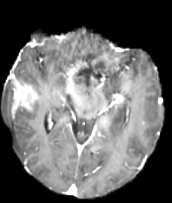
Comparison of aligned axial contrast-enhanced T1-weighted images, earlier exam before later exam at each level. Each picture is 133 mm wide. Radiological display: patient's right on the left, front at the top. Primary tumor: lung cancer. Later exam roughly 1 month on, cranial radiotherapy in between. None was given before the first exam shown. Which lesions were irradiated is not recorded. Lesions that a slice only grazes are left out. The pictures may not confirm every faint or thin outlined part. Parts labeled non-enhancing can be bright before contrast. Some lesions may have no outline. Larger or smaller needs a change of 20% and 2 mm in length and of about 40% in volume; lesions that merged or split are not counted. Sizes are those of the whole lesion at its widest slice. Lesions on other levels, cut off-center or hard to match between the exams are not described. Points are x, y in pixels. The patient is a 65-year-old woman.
Level 1, earlier: lesion in the left temporal lobe, 4 mm, faint, (143, 122).
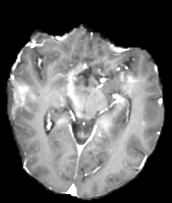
Level 1, later: the lesion in the left temporal lobe measures 4 mm, previously 4 mm (volume 0.02 to 0.02 mL), (143, 122).
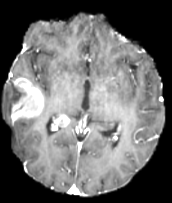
Level 2, earlier: lesion in the right cerebral hemisphere, 16 mm.
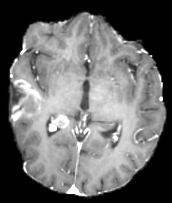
Level 2, later: the lesion in the right cerebral hemisphere shows no clear change in size (15 mm, previously 16 mm).
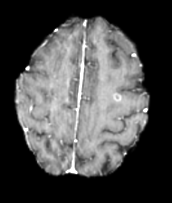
Level 3, earlier: lesion in the left frontal lobe, 9 mm.
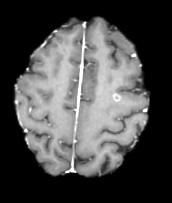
Level 3, later: the lesion in the left frontal lobe measures about the same, 8 mm.
Outlined metastases on the whole exam: three earlier, three now. Their total volume went from 1.2 to 1.2 mL. Among the lesions described: two stable.